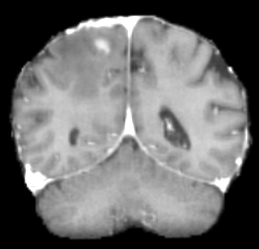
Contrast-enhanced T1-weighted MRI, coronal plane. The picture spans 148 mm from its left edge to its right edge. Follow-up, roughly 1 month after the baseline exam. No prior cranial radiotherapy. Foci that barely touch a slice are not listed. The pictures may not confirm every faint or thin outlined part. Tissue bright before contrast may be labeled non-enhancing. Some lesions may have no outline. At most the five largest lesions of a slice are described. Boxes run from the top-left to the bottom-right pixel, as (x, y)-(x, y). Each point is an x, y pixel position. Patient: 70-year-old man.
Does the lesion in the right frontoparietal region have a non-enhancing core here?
No non-enhancing core is outlined in it.
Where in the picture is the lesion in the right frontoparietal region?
Box (93, 36)-(111, 56).